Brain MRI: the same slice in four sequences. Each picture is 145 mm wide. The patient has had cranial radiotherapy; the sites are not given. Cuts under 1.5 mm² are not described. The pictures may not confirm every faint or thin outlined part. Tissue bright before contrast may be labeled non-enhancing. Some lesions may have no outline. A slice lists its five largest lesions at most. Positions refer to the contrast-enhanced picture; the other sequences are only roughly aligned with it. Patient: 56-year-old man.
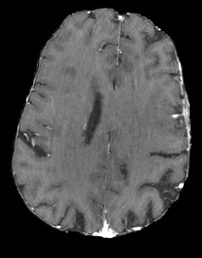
Post-contrast T1-weighted image.
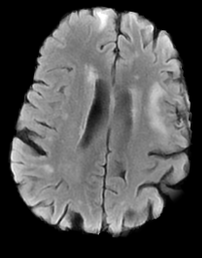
FLAIR image.
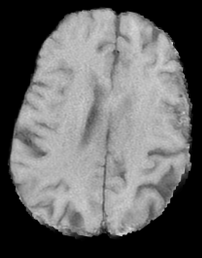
Unenhanced T1-weighted image.
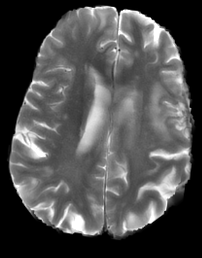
T2-weighted image.
There is a surgical cavity in the left frontal lobe, 8 × 7 mm on this slice. In the left frontal lobe there is enhancing tissue at the cavity margin, 9 × 4 mm.